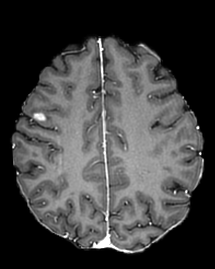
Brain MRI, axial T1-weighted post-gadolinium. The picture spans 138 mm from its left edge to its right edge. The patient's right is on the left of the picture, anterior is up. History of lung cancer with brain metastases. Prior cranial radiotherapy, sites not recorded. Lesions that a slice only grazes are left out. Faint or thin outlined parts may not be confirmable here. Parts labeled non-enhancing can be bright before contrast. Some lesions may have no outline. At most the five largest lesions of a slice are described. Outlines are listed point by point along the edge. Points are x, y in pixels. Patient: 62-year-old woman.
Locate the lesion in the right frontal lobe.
Outline 37,112 44,113 46,116 44,122 37,122 33,118 33,114.
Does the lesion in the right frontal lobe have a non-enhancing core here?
No non-enhancing core is outlined in it.
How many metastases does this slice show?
One: 9 × 7 mm in the right frontal lobe.